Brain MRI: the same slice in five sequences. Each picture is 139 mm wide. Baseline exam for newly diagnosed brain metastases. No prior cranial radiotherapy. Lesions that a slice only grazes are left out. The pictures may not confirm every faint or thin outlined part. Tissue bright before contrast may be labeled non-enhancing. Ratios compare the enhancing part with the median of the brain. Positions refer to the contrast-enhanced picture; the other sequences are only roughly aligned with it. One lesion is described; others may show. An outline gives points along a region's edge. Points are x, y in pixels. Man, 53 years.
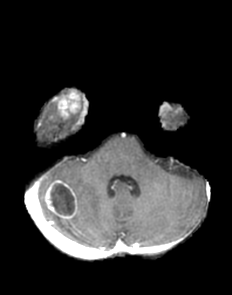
Contrast-enhanced T1-weighted image.
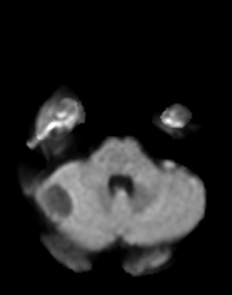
Diffusion-weighted image.
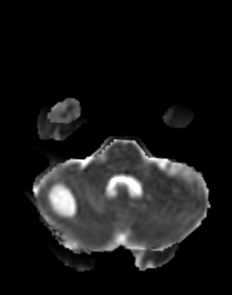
ADC map.
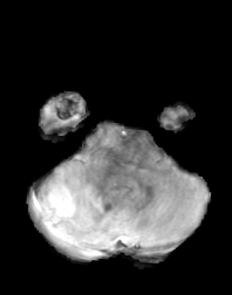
Susceptibility-weighted image.
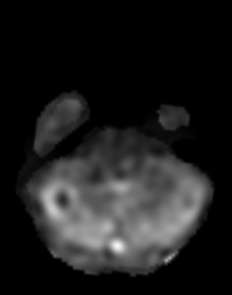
Arterial spin labeling perfusion image.
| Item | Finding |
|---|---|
| Lesion | ring-enhancing lesion near the tentorium on the right, 26 × 19 mm, rim-enhancing; outline 54,180 63,180 75,192 79,208 73,219 61,219 46,206 46,189 |
| Susceptibility | no marked signal loss |